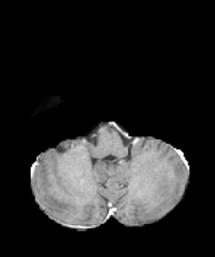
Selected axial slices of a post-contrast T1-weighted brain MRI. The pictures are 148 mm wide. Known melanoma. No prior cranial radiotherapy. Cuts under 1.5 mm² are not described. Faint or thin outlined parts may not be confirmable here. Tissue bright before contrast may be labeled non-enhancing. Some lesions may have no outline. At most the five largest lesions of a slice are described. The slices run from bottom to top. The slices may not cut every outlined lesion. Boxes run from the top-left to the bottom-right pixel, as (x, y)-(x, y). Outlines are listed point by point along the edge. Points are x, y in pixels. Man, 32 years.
Slice 1: No metastasis is outlined at this level.
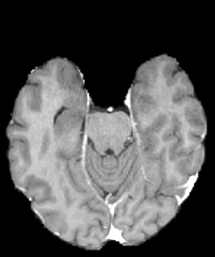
Slice 2: No lesion marked on this slice.
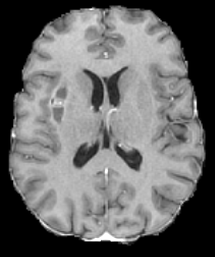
Slice 3: Lesion in the right cerebral hemisphere, 28 × 14 mm, box (48, 84)-(70, 125).
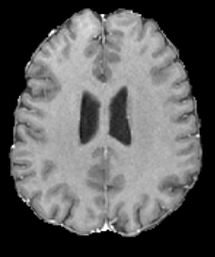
Slice 4: No lesion marked on this slice.
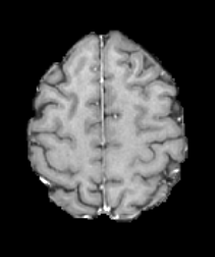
Slice 5: No metastasis is outlined at this level.
One metastasis of 28 × 14 mm (4.8 mL) lies in the right cerebral hemisphere.